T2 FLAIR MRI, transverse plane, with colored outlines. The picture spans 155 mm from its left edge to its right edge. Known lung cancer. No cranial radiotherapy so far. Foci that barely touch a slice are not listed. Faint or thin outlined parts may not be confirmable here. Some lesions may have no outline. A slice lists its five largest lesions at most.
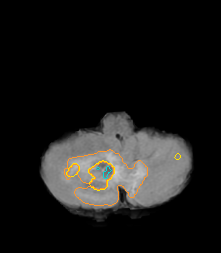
Yellow: tumor; cyan: non-enhancing core; orange: edema.
- This slice shows three metastases.
- A metastasis, 10 × 7 mm, lies in the right cerebellar hemisphere. Surrounding edema measures 58 × 38 mm on this slice.
- A metastasis, 21 × 18 mm, lies in the medial cerebellum, mostly on the right. The bright T2/FLAIR signal around it joins that of the neighboring lesion.
- A lesion in the left cerebellar hemisphere measures 4 mm. No surrounding edema is seen on this slice.